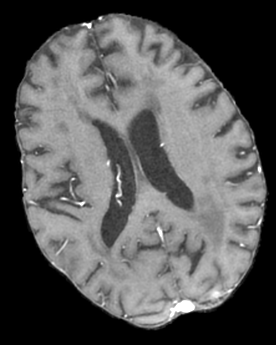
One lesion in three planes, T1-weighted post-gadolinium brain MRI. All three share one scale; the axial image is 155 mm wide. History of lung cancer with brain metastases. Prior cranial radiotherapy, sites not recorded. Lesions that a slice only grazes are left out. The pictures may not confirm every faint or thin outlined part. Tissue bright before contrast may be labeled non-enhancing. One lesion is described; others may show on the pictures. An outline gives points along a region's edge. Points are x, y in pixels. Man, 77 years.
Axial: 6 × 5 mm, outline 213,290 219,290 221,296 219,298 212,298.
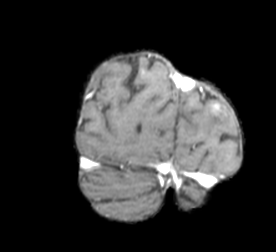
Coronal: 7 × 6 mm, outline 214,102 218,102 220,104 221,106 220,112 218,111 217,113 212,112 212,103.
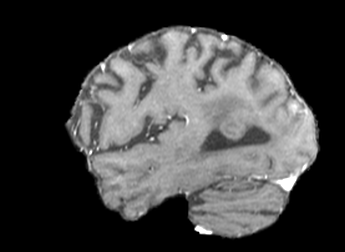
Sagittal: 11 × 6 mm in two parts, parts at outline 294,103 298,106 296,113 293,113 293,110 289,107 and outline 305,109 308,110 308,114 304,112.
There is an enhancing metastasis in the left occipital lobe. It measures 6 × 5 mm in the axial plane and 10 mm in total height, with a volume of 0.11 mL.